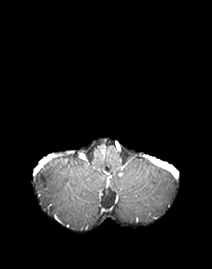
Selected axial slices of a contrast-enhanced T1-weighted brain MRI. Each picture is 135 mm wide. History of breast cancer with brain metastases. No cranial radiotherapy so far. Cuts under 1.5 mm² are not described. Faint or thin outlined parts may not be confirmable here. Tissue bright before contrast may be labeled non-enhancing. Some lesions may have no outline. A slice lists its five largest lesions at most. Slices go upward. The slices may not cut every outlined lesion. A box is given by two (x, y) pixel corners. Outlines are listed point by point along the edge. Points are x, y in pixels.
Slice 1: Metastasis in the left medial cerebellum, 4 mm.
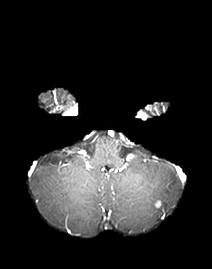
Slice 2: Enhancing nodule in the left cerebellar hemisphere, 6 × 5 mm.
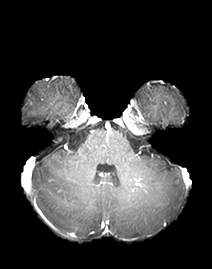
Slice 3: Lesion in the left cerebellar hemisphere, 4 mm, box (174, 180)-(180, 184).
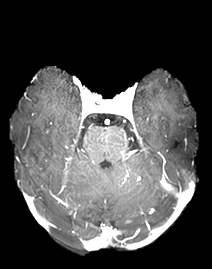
Slice 4: Metastasis in the left cerebellar hemisphere, 5 mm.
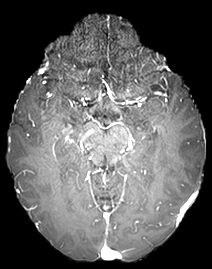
Slice 5: Enhancing nodule near the midline, 5 mm.
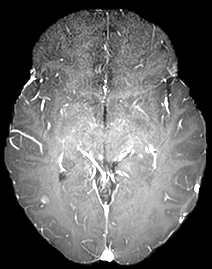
Slice 6: Enhancing nodule in the right temporo-occipital region, 6 × 5 mm; metastasis in the brainstem, 3 mm.
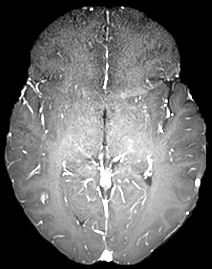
Slice 7: Enhancing metastasis in the right temporo-occipital region, 4 mm; enhancing lesion in the brainstem, 4 mm; enhancing nodule in the left occipital lobe, 3 mm.
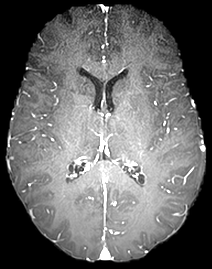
Slice 8: Metastasis in the right temporoparietal region, 3 mm.
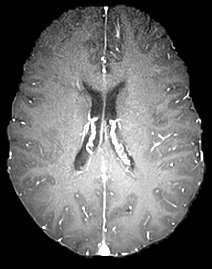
Slice 9: No metastasis is outlined at this level.
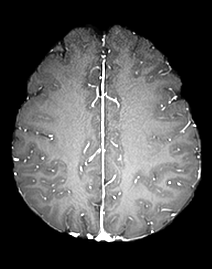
Slice 10: No metastasis is outlined at this level.
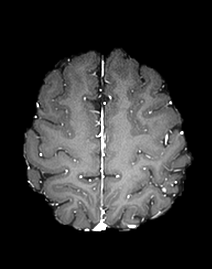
Slice 11: Enhancing lesion in the left parietal lobe, 4 mm.
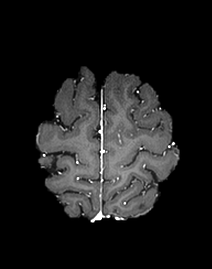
Slice 12: No metastasis recorded here.
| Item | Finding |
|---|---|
| Metastases | 10, total 0.36 mL |
| Largest by volume | 6 × 5 mm in the left cerebellar hemisphere |